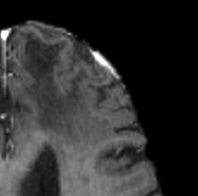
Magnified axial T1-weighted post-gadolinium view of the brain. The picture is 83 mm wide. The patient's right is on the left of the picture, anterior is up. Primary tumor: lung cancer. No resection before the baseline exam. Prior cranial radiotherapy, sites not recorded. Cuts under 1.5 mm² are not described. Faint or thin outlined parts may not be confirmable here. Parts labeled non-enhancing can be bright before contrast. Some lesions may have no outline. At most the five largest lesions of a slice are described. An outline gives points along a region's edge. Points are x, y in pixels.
There is a thin, surface-based enhancing metastasis over the left frontal region, measuring 16 mm long and up to 5 mm thick. Location in the picture: outline 93,51 99,51 100,55 104,56 112,64 114,72 118,73 121,78 113,78 104,68 98,67 96,65 96,59 91,55.